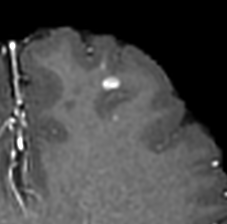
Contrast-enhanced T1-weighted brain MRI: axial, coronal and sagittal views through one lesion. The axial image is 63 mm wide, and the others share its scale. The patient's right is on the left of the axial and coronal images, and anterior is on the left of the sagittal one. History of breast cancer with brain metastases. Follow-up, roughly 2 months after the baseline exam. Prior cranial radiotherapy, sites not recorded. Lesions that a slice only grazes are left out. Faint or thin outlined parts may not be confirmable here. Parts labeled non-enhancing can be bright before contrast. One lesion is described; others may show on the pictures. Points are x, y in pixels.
Axial: 6 × 5 mm, (111, 82).
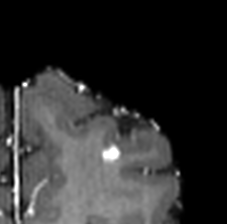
Coronal: 6 × 6 mm, (111, 154).
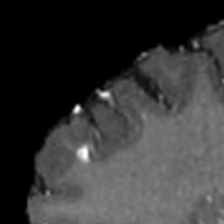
Sagittal: 6 × 5 mm, (83, 152).
Findings: There is an enhancing metastasis in the left frontal lobe. It measures 6 × 5 mm in the axial plane and 6 mm in total height, with a volume of 0.07 mL.